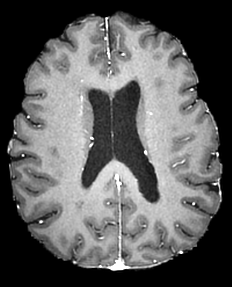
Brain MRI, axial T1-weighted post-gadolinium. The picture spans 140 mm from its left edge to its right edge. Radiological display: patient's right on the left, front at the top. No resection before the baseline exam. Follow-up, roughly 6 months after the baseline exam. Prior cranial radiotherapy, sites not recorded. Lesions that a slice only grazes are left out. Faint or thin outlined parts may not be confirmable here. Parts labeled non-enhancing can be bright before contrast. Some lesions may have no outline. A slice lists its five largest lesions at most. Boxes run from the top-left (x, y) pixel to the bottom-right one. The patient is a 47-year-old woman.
In the right frontal lobe there is an enhancing lesion, 2 mm. Position: box (80, 80) to (83, 82). There is a faint lesion in the left frontal lobe, measuring 2 mm. Position: box (132, 47) to (135, 50).